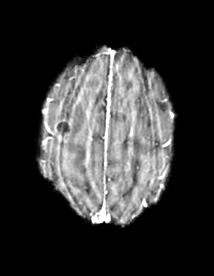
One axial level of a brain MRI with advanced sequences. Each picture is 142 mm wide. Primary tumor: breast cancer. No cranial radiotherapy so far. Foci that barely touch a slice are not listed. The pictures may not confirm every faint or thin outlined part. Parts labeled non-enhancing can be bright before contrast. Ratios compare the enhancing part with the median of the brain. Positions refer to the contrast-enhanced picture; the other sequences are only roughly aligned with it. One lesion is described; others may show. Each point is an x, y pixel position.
Contrast-enhanced T1-weighted image.
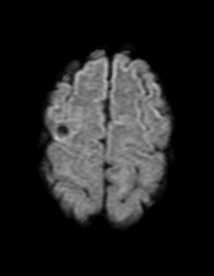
Diffusion-weighted image.
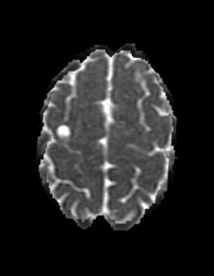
ADC map.
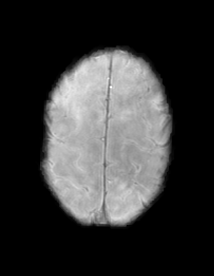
Susceptibility-weighted image.
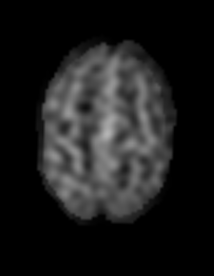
ASL perfusion image.
A ring-enhancing lesion, 15 × 13 mm, lies in the right frontal lobe. It enhances as a rim around a non-enhancing center. Location in the picture: (63, 128). There is no marked susceptibility signal loss in it.